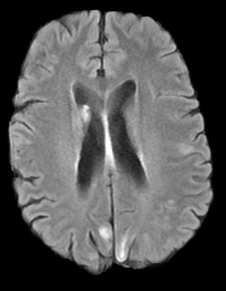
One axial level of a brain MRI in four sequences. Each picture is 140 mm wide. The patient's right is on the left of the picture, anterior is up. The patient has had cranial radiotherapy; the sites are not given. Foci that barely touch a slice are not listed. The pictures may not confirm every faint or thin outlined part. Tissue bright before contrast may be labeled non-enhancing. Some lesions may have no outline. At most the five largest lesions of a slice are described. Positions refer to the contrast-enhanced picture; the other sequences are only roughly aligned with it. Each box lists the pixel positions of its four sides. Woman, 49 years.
FLAIR image.
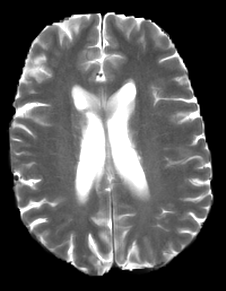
T2-weighted image.
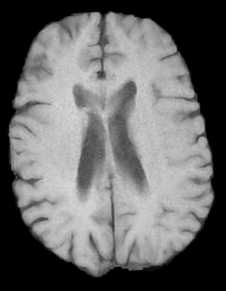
Unenhanced T1-weighted image.
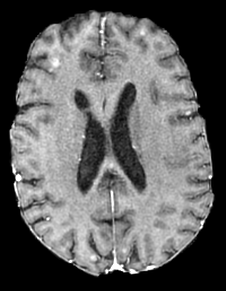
Post-contrast T1-weighted image.
- Six lesions are outlined on this slice.
- There is an enhancing lesion in the right frontal lobe, measuring 5 × 4 mm. No surrounding edema is seen on this slice. Location in the picture: box left=52, top=59, right=59, bottom=67.
- An enhancing nodule, 5 × 5 mm, lies in the right parieto-occipital region. There is no edema around it at this level. Position: box left=90, top=254, right=96, bottom=261.
- An enhancing metastasis, 3 mm, lies in the paramedian parieto-occipital region. Bright T2/FLAIR signal (edema or treatment change) of 16 × 7 mm surrounds it. In the picture: box left=122, top=250, right=126, bottom=253.
- In the left frontal lobe there is a metastasis, 3 mm. No surrounding edema is seen on this slice. Location in the picture: box left=140, top=30, right=145, bottom=35.
- An enhancing lesion in the left frontal lobe measures 3 mm. No surrounding edema is seen on this slice. Position: box left=186, top=112, right=191, bottom=115.